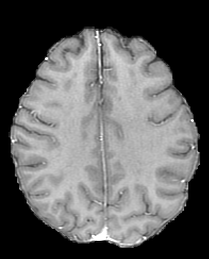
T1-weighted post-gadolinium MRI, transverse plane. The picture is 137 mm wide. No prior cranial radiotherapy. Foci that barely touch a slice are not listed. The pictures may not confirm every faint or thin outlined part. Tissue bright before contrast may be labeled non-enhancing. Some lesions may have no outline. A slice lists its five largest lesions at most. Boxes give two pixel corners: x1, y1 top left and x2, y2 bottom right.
Findings: There is a lesion in the right frontal lobe, measuring 9 × 6 mm. It has a part labeled non-enhancing. Position: box x1=30 y1=107 x2=43 y2=117.
Impression: Metastasis in the right frontal lobe.